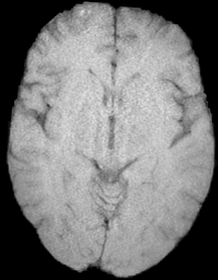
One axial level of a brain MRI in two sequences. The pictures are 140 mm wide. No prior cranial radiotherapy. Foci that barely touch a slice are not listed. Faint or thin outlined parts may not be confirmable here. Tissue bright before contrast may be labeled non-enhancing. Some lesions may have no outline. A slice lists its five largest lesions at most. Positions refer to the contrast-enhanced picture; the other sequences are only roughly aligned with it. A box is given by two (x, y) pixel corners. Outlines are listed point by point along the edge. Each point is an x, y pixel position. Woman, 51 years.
Unenhanced T1-weighted image.
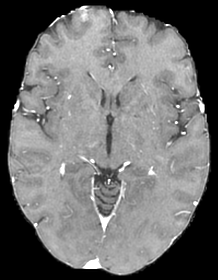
T1-weighted post-gadolinium image.
{"lesion 1": "metastasis in the right frontal lobe, 8 × 6 mm; outline (84, 9) (87, 9) (88, 11) (88, 15) (89, 16) (89, 19) (87, 20) (87, 19) (85, 21) (82, 21) (81, 19) (81, 14) (82, 13) (81, 11) (83, 11)", "lesion 2": "enhancing tissue at the cavity margin in the left frontal lobe, 2 mm; box (187, 67)-(189, 69)"}